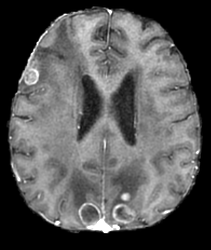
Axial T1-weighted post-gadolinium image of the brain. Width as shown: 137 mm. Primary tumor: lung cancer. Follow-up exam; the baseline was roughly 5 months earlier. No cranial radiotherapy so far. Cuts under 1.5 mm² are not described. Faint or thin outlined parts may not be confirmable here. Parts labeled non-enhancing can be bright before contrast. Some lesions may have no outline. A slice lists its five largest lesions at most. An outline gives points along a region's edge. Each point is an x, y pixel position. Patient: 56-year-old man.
Postoperative cavity in the right frontal lobe, 16 × 9 mm. Position: outline 39,46 45,46 46,49 46,54 43,55 43,63 39,64 37,67 30,67 33,52 35,52. In the right frontal lobe there is enhancing tissue at the cavity margin, 12 × 10 mm. Position: outline 30,67 36,67 40,71 37,84 32,85 25,83 26,72. In the right parieto-occipital region there is a ring-enhancing metastasis, 19 × 15 mm. It is ring-enhancing. Position: outline 87,201 96,203 102,212 102,222 96,229 86,229 80,222 78,210. A ring-enhancing metastasis in the left parieto-occipital region measures 22 × 16 mm in two parts. Its center does not enhance. Position: parts at outline 118,203 127,203 136,212 135,220 128,225 119,224 112,218 112,209 and outline 124,191 132,194 127,203 119,199.